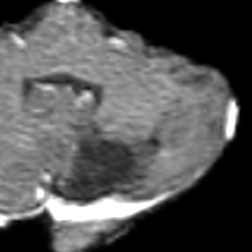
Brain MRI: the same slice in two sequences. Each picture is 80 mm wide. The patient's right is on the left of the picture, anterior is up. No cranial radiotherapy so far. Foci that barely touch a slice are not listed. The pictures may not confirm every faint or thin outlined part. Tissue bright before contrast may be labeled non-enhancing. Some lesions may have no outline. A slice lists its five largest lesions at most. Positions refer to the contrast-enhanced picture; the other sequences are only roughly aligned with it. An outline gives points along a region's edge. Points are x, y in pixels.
Contrast-enhanced T1-weighted image.
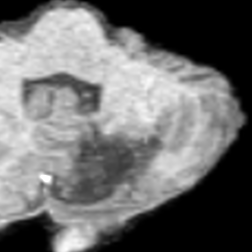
Unenhanced T1-weighted image.
A resection cavity of 29 × 22 mm lies in the left cerebellar hemisphere. Position: parts at outline 91,132 103,140 123,141 138,156 141,170 122,191 92,205 58,198 69,192 65,178 76,164 74,142 and outline 146,138 159,140 160,147 146,154 140,147 140,142.